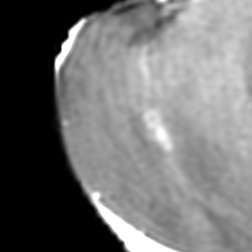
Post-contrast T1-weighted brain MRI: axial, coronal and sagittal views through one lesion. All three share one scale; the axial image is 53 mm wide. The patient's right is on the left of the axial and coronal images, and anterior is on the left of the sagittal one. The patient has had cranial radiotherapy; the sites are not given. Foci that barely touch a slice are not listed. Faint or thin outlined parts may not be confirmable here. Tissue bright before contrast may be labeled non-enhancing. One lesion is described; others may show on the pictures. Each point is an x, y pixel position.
Axial: 10 × 5 mm, (159, 132).
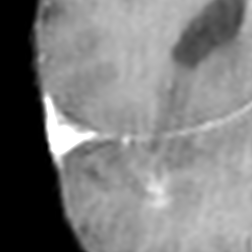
Coronal: 7 × 6 mm, (158, 196).
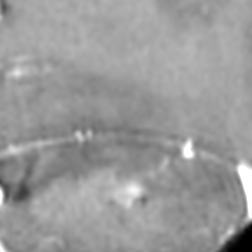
Sagittal: 7 × 6 mm, (128, 192).
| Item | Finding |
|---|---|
| Lesion | enhancing metastasis in the right cerebellar hemisphere |
| Size | 10 × 5 mm axial, 6 mm high, 0.14 mL |